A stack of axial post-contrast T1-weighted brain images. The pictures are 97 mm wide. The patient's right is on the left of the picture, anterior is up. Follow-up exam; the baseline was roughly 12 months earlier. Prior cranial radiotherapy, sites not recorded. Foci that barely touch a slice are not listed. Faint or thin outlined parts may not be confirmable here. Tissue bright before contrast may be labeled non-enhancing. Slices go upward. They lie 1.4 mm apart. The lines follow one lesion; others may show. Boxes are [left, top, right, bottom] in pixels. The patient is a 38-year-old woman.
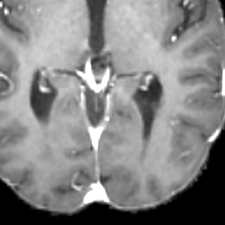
Slice 1: the lesion has no outline here.
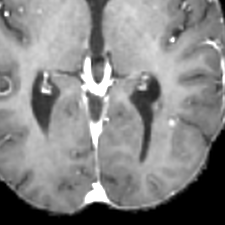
Slice 2: 4 mm, box [167, 118, 176, 128].
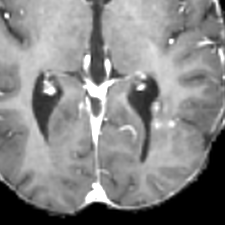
Slice 3: 10 × 5 mm in two parts, with a part labeled non-enhancing, parts at box [152, 118, 162, 130] and box [167, 119, 176, 128].
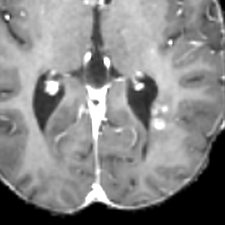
Slice 4: 10 × 6 mm in two parts, with a part labeled non-enhancing, parts at box [151, 118, 164, 130] and box [168, 120, 174, 128].
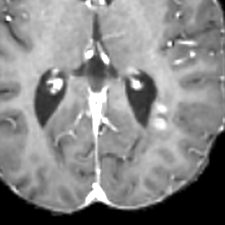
Slice 5: 8 × 7 mm, box [151, 115, 168, 130].
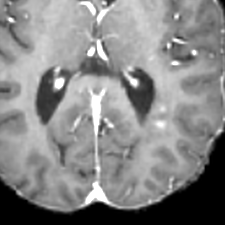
Slice 6: 7 × 5 mm, with a part labeled non-enhancing, box [153, 118, 168, 131].
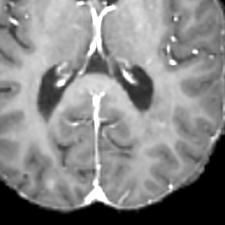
Slice 7: 6 × 4 mm, with a part labeled non-enhancing, box [153, 120, 164, 130].
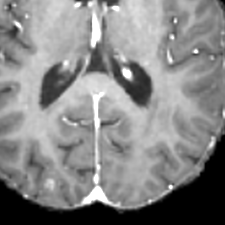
Slice 8: the lesion has no outline here.
- The images show a lesion in the left cerebral hemisphere.
- Overall size: 10 × 6 mm axially, 9 mm craniocaudally; volume 0.19 mL.
- The part labeled non-enhancing makes up 34% of its volume.